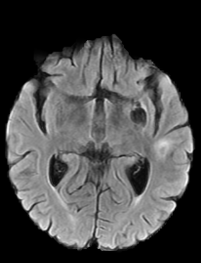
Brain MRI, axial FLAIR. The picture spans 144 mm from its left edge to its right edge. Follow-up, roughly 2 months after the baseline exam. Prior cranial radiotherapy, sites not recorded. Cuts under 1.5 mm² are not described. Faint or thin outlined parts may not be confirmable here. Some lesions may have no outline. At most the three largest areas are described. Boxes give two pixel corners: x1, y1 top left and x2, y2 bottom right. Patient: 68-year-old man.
- Bright signal of 14 × 11 mm, edema or treatment change, lies around a 9 × 8 mm lesion in the left temporal lobe. Extent of the bright signal: box x1=154 y1=139 x2=171 y2=157.